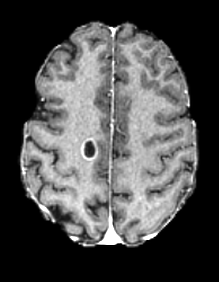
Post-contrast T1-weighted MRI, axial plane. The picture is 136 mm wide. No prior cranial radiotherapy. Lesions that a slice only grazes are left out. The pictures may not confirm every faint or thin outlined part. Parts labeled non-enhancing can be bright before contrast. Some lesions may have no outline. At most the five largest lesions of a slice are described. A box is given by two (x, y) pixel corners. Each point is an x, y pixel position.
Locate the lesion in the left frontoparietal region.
Box (133, 189)-(141, 199).
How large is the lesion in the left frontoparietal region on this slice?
About 6 × 5 mm.